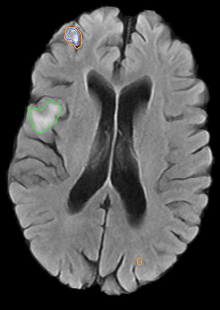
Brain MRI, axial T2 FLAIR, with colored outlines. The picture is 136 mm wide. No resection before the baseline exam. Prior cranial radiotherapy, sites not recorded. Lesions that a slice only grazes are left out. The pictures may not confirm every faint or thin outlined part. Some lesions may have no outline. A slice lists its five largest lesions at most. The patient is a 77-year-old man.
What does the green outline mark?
Edema, covering 2.3 cm² of this slice.
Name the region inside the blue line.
The non-enhancing core, 10 × 8 mm.
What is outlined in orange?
A metastasis in the right frontal lobe measures 14 × 10 mm. There is a metastasis in the left parieto-occipital region, measuring 3 mm.